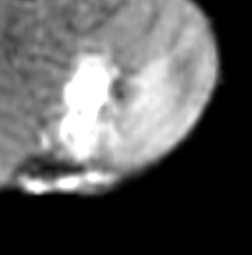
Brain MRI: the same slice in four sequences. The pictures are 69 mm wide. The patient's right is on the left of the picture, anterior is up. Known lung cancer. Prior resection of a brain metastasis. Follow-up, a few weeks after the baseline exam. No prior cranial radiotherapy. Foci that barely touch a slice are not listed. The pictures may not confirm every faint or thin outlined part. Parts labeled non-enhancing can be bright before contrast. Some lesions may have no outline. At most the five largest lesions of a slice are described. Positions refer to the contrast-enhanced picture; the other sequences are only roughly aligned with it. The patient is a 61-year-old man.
T2 FLAIR image.
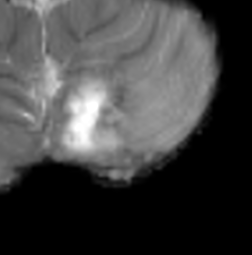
T2-weighted image.
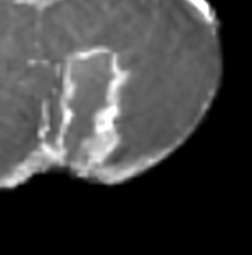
T1-weighted post-gadolinium image.
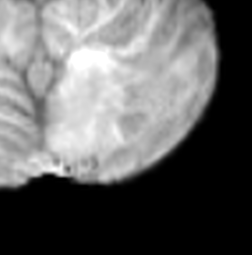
Unenhanced T1-weighted image.
There is a surgical cavity in the left cerebellar hemisphere, 30 × 12 mm on this slice. Enhancing tissue at the cavity margin in the left cerebellar hemisphere measures 34 mm long and up to 7 mm thick. T2/FLAIR-bright signal of 35 × 20 mm, in keeping with edema, is outlined beside it.